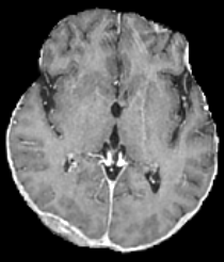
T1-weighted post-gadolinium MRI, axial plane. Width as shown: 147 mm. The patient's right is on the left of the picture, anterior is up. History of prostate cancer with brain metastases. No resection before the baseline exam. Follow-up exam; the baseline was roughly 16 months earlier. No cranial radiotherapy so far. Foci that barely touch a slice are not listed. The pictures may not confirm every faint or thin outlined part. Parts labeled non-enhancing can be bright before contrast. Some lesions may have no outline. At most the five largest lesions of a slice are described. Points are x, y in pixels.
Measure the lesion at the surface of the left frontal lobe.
About 5 × 2 mm.
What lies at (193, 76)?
An enhancing metastasis at the surface of the left frontal lobe measures 5 × 2 mm.
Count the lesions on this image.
Two: 142 mm from end to end in two parts on both sides of the midline and 5 × 2 mm at the surface of the left frontal lobe.